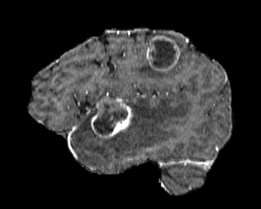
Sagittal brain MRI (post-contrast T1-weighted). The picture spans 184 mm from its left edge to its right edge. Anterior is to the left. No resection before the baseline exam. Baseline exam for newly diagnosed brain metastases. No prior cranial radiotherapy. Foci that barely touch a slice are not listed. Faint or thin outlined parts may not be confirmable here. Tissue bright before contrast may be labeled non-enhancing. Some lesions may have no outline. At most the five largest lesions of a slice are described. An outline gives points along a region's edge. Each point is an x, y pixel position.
Two lesions are outlined on this slice. In the left cerebral hemisphere there is a ring-enhancing metastasis, 32 × 28 mm. It is ring-enhancing. In the picture: outline 103,97 123,100 133,112 128,129 109,139 96,136 90,126 91,117 97,111 96,103. There is a ring-enhancing lesion in the left frontoparietal region, measuring 27 × 25 mm. It is ring-enhancing. In the picture: outline 157,35 174,40 181,51 177,65 166,73 153,70 146,60 150,39.